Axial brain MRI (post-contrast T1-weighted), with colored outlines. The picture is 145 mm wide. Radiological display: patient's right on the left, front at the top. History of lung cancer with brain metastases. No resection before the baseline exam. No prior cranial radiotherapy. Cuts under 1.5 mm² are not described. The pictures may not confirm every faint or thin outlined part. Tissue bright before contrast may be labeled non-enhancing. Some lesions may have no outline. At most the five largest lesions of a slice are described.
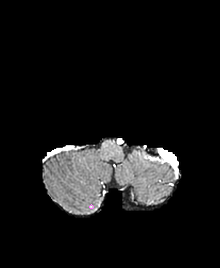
Magenta: tumor.
An enhancing lesion in the right cerebellar hemisphere measures 2 mm.